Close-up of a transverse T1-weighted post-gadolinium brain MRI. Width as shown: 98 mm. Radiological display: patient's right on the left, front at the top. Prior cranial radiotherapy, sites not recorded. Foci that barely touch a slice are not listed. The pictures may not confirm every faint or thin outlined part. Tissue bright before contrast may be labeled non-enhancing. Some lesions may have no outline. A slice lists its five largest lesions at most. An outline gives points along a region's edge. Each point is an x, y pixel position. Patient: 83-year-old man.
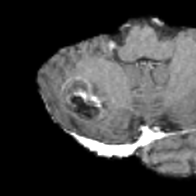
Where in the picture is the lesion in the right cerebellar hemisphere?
Outline 70,77 87,78 91,83 91,93 94,96 98,97 98,99 101,101 100,104 102,105 102,108 95,107 95,103 92,101 89,100 84,102 84,100 81,97 81,93 88,91 86,87 88,86 80,80 73,83 72,86 69,87 67,91 60,95 60,89 62,84 66,81 67,78.
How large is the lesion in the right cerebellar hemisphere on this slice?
About 23 mm long and up to 4 mm thick.
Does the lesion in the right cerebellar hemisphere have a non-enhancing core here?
No non-enhancing core is outlined in it.